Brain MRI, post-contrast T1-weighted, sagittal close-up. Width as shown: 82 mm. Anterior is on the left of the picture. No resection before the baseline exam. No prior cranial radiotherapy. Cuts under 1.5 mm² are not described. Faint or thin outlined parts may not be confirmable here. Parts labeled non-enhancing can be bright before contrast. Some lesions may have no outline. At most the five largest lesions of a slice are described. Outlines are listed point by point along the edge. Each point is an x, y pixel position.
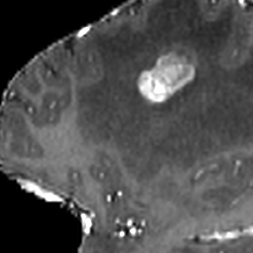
- In the right frontal lobe there is a metastasis, 20 × 16 mm. It is partly non-enhancing. Position: outline 169,50 195,65 195,79 171,99 148,107 138,91 138,75.